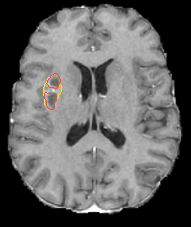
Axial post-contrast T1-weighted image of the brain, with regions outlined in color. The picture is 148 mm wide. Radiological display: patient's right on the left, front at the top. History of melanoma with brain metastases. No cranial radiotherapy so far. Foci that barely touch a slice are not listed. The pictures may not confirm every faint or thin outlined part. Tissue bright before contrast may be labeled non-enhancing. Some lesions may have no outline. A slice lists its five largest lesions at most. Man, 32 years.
Yellow: tumor; red: non-enhancing core.
Findings: There is a lesion in the right cerebral hemisphere, measuring 28 × 14 mm.